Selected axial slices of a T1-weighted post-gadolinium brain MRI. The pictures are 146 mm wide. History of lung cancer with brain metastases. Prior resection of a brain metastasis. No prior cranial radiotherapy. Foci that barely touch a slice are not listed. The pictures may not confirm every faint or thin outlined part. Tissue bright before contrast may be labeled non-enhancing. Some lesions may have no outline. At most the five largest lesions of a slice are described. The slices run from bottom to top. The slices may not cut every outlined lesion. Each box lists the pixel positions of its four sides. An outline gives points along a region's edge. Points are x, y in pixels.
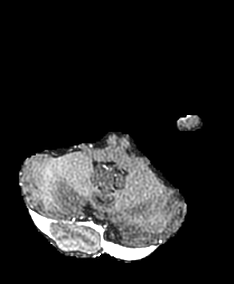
Slice 1: No lesion marked on this slice.
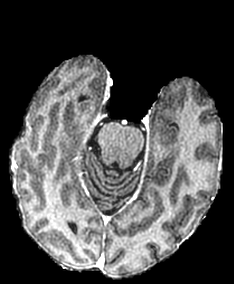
Slice 2: No metastasis is outlined at this level.
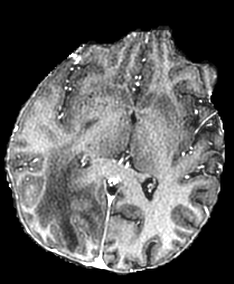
Slice 3: No lesion marked on this slice.
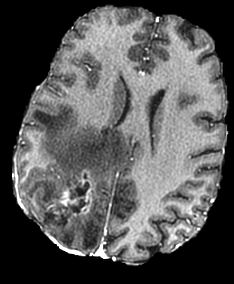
Slice 4: Enhancing tissue at the cavity margin in the right parietal lobe, 31 × 22 mm in three parts, parts at outline (65, 189) (69, 190) (69, 204) (65, 205) (63, 203) (60, 205) (59, 199) and outline (72, 214) (77, 214) (77, 216) (74, 217) and outline (83, 169) (90, 170) (94, 181) (94, 190) (92, 192) (94, 200) (93, 207) (89, 214) (79, 215) (82, 210) (82, 207) (89, 204) (89, 203) (85, 199) (85, 196) (89, 192) (90, 187) (89, 182) (79, 181) (80, 174); surgical cavity in the right parietal lobe, 38 × 17 mm; parts at outline (79, 178) (83, 182) (83, 181) (90, 182) (90, 192) (85, 197) (86, 200) (89, 201) (89, 205) (84, 206) (80, 214) (74, 214) (73, 212) (71, 214) (66, 214) (62, 216) (57, 220) (58, 221) (57, 228) (54, 231) (51, 230) (46, 225) (45, 216) (49, 216) (53, 214) (62, 203) (66, 205) (69, 203) (69, 186) and outline (84, 173) (87, 174) (87, 179) (83, 178).
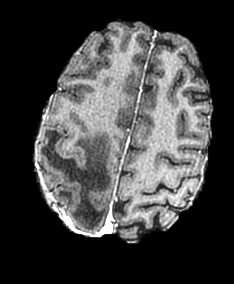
Slice 5: No lesion marked on this slice.
Surgical cavity in the right parietal lobe, 42 × 20 mm, with 2.4 mL of enhancing tissue at its margin.